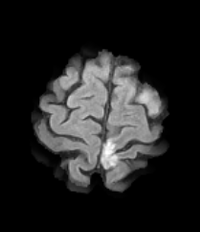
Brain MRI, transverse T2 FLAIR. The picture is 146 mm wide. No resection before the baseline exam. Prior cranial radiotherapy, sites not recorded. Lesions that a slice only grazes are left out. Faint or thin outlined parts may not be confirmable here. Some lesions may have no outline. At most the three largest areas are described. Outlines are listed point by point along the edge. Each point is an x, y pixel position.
Findings: An area of bright signal 23 × 14 mm across, edema or treatment change, touches no outlined lesion on this slice. Extent of the bright signal: outline (108, 139) (112, 139) (116, 144) (115, 153) (118, 156) (118, 163) (112, 169) (106, 170) (100, 162) (100, 152). An area of bright signal 20 × 11 mm across, edema or treatment change, touches no outlined lesion on this slice. Extent of the bright signal: outline (144, 91) (147, 91) (159, 105) (159, 113) (156, 115) (155, 113) (154, 115) (150, 115) (148, 113) (147, 106) (139, 101) (139, 96).